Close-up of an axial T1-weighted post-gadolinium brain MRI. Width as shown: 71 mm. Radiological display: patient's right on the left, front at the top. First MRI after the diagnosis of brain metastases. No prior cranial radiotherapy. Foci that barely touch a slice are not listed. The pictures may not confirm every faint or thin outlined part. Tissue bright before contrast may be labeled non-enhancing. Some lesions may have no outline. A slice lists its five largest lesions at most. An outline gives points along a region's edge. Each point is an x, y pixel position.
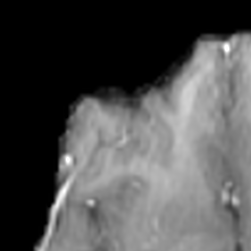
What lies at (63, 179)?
A thin, surface-based enhancing metastasis, 24 mm long and up to 3 mm thick in the part shown, lies over the right cerebral hemisphere.
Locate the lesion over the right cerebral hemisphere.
Outline 64,172 69,174 69,188 66,199 61,203 59,209 56,231 50,235 49,241 44,245 44,250 36,250 37,242 41,240 44,230 49,226 51,206 58,199 59,187 56,176.